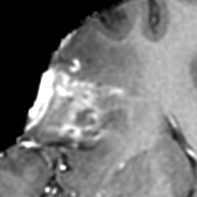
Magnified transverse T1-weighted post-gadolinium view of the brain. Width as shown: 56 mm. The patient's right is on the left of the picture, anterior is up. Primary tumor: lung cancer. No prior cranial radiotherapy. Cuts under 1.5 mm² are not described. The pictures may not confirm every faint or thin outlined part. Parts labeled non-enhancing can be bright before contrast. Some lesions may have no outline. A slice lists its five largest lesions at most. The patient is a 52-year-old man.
- Postoperative cavity in the right frontal lobe, 6 × 5 mm.
- There is enhancement along the surgical cavity in the right fronto-insular region, measuring 24 × 23 mm.